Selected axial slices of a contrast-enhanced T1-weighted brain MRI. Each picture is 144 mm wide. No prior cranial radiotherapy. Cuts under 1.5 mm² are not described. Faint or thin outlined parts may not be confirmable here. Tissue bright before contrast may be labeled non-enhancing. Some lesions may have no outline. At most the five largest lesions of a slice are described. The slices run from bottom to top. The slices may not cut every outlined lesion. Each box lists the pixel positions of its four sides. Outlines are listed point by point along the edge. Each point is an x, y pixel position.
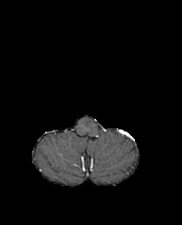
Slice 1: Faint lesion in the right medial cerebellum, 6 × 3 mm, (74, 164).
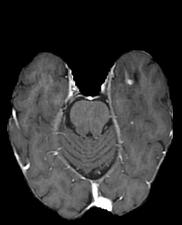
Slice 2: Enhancing nodule in the left temporal lobe, 6 × 6 mm.
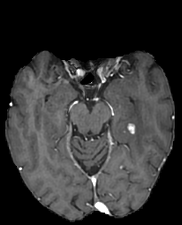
Slice 3: Metastasis in the left temporo-occipital region, 3 mm; enhancing metastasis in the left temporal lobe, 9 × 6 mm.
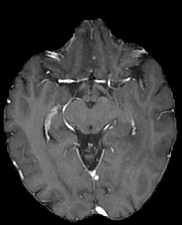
Slice 4: Enhancing lesion in the paramedian parieto-occipital region, 5 × 5 mm.
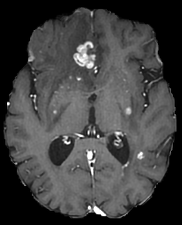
Slice 5: Metastasis near the midline, 22 × 19 mm; enhancing metastasis in the right cerebral hemisphere, 3 mm; enhancing lesion in the left parieto-occipital region, 12 × 5 mm in two parts; enhancing metastasis in the left deep gray matter, 5 × 4 mm; enhancing metastasis in the left temporoparietal region, 7 × 5 mm (six outlined lesions in all).
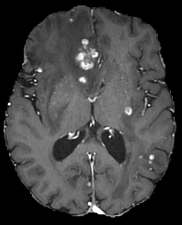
Slice 6: Enhancing metastasis in the right fronto-insular region, 4 mm; metastasis near the midline, 25 × 18 mm in two parts; enhancing metastasis in the right cerebral hemisphere, 7 × 5 mm; enhancing nodule in the left deep gray matter, 6 × 6 mm; enhancing metastasis in the left temporoparietal region, 11 × 8 mm in two parts (six outlined lesions in all).
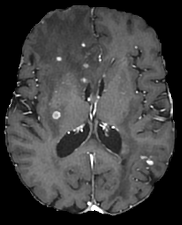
Slice 7: Metastasis in the right subinsular region, 7 × 6 mm; enhancing lesion in the right cerebral hemisphere, 5 mm; enhancing mass near the midline, 21 × 5 mm in two parts; enhancing metastasis in the right cerebral hemisphere, 4 mm; metastatic lesion in the left temporoparietal region, 12 × 7 mm in two parts (seven outlined lesions in all).
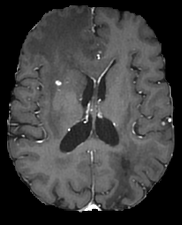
Slice 8: Enhancing metastasis in the right subinsular region, 6 × 4 mm; enhancing nodule near the midline, 2 mm; enhancing nodule in the left temporoparietal region, 2 mm.
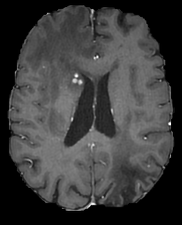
Slice 9: Metastasis in the right deep gray matter, 10 × 7 mm in two parts; poorly enhancing lesion in the left parietal lobe, 3 mm, (148, 166).
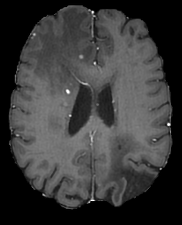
Slice 10: Enhancing metastasis in the right frontal region, 2 mm; enhancing metastasis in the right cerebral hemisphere, 5 mm; enhancing lesion in the right cerebral hemisphere, 3 mm.
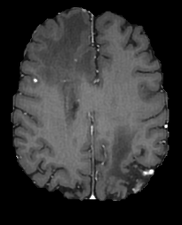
Slice 11: Enhancing nodule in the right frontal lobe, 4 mm; poorly enhancing lesion in the right frontal lobe, 2 mm, (75, 59); poorly enhancing lesion in the right cerebral hemisphere, 2 mm, (78, 99); enhancing lesion in the paramedian frontal region, 2 mm; enhancing metastasis in the left parietal lobe, 9 × 5 mm.
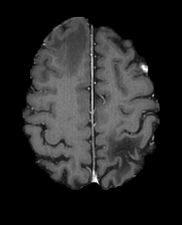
Slice 12: Enhancing lesion at the surface of the left frontal region, 7 × 5 mm.
Outlined metastases on these slices: 31. The largest by volume, 25 × 18 mm, is near the midline.